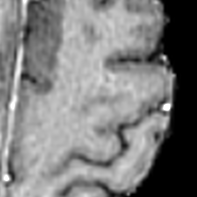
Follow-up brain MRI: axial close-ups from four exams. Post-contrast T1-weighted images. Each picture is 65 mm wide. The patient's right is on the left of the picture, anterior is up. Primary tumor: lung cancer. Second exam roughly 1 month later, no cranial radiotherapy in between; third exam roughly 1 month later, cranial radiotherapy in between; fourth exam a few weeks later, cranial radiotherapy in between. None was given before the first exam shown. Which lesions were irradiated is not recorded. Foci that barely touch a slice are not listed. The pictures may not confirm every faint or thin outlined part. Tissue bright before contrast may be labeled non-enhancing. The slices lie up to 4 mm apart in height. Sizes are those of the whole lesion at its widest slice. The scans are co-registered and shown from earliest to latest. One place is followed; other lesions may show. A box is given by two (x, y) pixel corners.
First exam: 3 mm, 0.008 mL in two parts, faint, box (110, 74)-(115, 79).
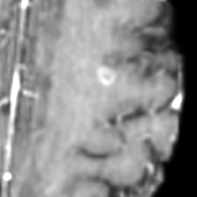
Second exam: 9 × 7 mm, 0.19 mL, faint, box (95, 65)-(115, 85).
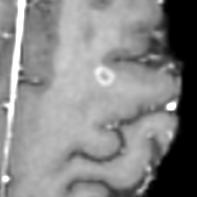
Third exam: 8 × 7 mm, 0.18 mL, box (93, 65)-(115, 85).
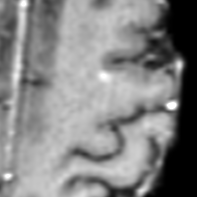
Fourth exam: 4 mm, 0.03 mL, box (100, 71)-(112, 83).
{"lesion": "metastasis in the left frontal lobe", "second exam": "has a volume of 0.19 mL, previously 0.008 mL", "third exam": "is about the same size (9 and 8 mm)", "fourth exam": "has shrunk from 8 to 4 mm"}